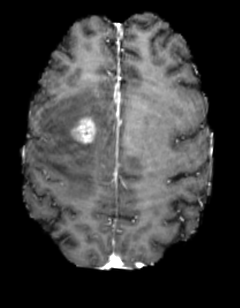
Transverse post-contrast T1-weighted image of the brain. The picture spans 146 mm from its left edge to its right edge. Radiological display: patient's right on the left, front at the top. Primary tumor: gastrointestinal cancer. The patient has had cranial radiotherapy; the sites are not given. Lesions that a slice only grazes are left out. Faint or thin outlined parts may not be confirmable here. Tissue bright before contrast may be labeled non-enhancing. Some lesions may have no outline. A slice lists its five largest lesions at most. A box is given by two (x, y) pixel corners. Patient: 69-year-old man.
A metastasis in the right cerebral hemisphere measures 17 × 16 mm. Location in the picture: box (71, 117)-(97, 144).